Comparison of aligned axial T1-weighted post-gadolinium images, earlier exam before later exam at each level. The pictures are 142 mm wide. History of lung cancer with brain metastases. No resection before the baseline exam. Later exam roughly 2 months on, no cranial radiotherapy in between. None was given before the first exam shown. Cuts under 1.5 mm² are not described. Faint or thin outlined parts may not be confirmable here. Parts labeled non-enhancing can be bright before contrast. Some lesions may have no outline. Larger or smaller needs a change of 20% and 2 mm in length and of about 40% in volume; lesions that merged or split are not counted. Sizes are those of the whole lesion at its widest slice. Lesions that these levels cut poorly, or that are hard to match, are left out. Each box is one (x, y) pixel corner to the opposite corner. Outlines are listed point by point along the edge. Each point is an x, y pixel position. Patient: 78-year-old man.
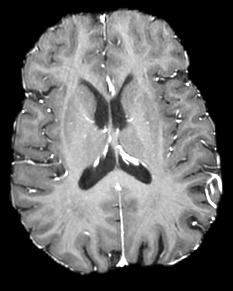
Level 1, earlier: lesion in the right parietal lobe, 7 mm, outline 83,231 88,231 92,237 89,237 87,235 84,235.
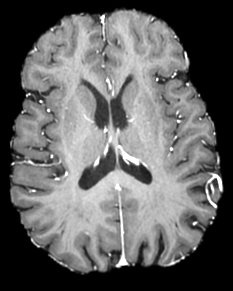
Level 1, later: the lesion in the right parietal lobe is smaller: 4 mm, previously 7 mm, box (83, 231) to (89, 236).
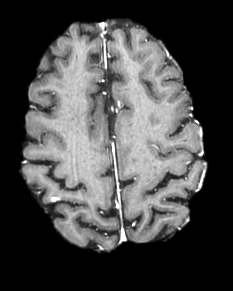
Level 2, earlier: lesion in the right parietal lobe, 7 mm, outline 52,196 60,196 61,200 57,202 51,202 50,198.
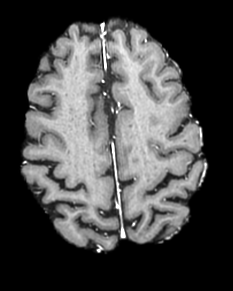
Level 2, later: the lesion in the right parietal lobe is smaller: 2 mm, previously 7 mm (volume 0.07 to 0.006 mL), box (51, 198) to (54, 200).
Outlined metastases on the whole exam: two earlier, two now. Their total volume went from 0.09 to 0.02 mL. Among the lesions described: two smaller.